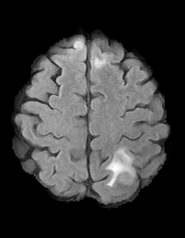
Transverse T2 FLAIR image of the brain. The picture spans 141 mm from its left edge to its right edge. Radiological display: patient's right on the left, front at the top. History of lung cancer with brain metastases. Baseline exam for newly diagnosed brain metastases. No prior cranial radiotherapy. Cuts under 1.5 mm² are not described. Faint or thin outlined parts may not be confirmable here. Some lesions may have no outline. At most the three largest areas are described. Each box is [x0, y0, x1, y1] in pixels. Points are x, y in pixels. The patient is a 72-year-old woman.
Findings: A lesion of 13 × 12 mm in the left parietal lobe has surrounding bright signal, in keeping with edema, over 34 × 23 mm. Extent of the bright signal: box [107, 147, 136, 188]. Edema of 13 × 11 mm surrounds a 6 × 6 mm lesion in the left frontal lobe. Extent of the bright signal: box [92, 54, 107, 69]. Bright signal of 8 × 5 mm, in keeping with edema, borders an 11 × 8 mm lesion in the right frontal lobe. Extent of the bright signal: (78, 40).
Impression: Perilesional edema.